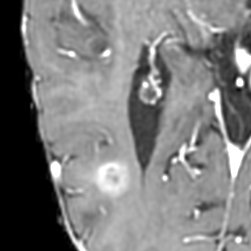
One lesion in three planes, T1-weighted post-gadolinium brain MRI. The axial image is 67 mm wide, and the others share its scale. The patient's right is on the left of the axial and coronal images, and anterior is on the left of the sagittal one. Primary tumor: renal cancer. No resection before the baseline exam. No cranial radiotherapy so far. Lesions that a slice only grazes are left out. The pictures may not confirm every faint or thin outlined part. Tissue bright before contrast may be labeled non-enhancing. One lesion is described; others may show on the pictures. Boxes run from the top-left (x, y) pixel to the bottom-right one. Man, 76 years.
Axial: 11 × 11 mm, box (93, 158) to (130, 197).
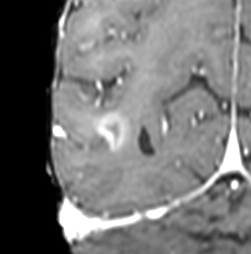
Coronal: 12 × 11 mm, box (93, 109) to (130, 153).
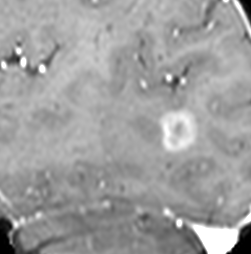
Sagittal: 14 × 12 mm, box (158, 109) to (197, 153).
Findings: There is a metastasis in the right temporo-occipital region. Overall size: 11 × 11 mm axially, 12 mm craniocaudally; volume 0.57 mL.